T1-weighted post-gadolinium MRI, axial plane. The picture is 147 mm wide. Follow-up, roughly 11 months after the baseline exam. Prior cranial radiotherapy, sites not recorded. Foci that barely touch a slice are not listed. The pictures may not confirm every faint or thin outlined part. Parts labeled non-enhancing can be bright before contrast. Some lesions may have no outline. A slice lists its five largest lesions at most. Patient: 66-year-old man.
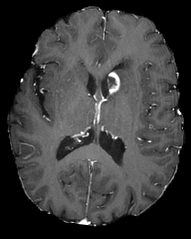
There is an enhancing lesion in the left deep gray matter, measuring 19 × 11 mm. A rim of enhancement surrounds a non-enhancing core.